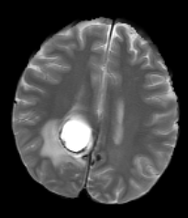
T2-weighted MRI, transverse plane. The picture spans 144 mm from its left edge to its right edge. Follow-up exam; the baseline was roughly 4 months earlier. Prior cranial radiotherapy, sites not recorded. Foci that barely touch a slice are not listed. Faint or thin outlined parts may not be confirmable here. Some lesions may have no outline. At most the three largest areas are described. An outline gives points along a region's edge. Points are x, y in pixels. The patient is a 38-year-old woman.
Bright signal of 46 × 31 mm borders the surgical cavity in the right cerebral hemisphere. Extent of the bright signal: outline (51, 120) (62, 120) (58, 127) (56, 135) (58, 136) (59, 141) (64, 148) (68, 149) (75, 156) (78, 156) (79, 154) (85, 153) (87, 150) (90, 150) (89, 156) (83, 158) (87, 162) (86, 168) (77, 168) (70, 163) (59, 170) (53, 168) (52, 163) (48, 159) (43, 159) (40, 156) (40, 151) (44, 143) (40, 132) (42, 131) (43, 126).